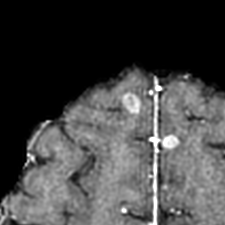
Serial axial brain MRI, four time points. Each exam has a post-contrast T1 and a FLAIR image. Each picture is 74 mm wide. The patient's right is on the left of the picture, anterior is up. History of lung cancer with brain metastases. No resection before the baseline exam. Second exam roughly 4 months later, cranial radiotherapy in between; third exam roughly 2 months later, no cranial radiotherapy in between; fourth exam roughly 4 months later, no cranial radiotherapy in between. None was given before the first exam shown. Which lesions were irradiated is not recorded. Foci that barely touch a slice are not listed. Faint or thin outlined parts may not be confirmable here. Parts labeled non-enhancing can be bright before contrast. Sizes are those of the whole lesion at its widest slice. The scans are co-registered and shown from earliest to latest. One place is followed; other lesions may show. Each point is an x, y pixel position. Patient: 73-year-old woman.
First exam: 7 × 6 mm, 0.11 mL, (170, 142).
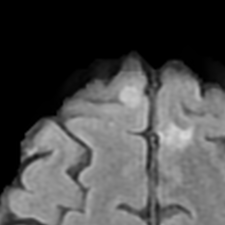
First exam, FLAIR: edema 10 × 9 mm at this level, 0.33 mL in all.
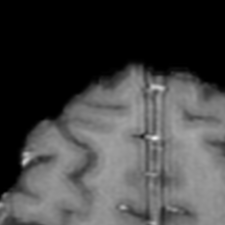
Second exam: no lesion outlined at this place.
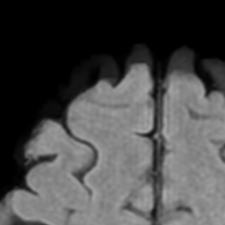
Second exam, FLAIR image.
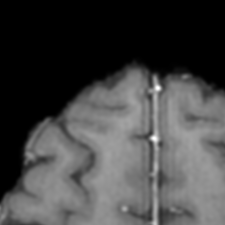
Third exam: no lesion outlined at this place.
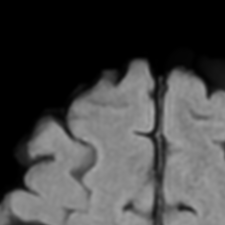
Third exam, FLAIR image.
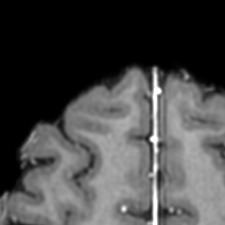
Fourth exam: no lesion outlined at this place.
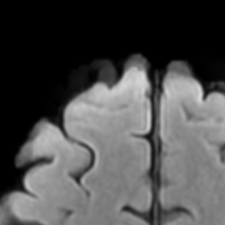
Fourth exam, FLAIR image.
Findings: Target: a metastasis in the left frontal lobe. On the second exam, it is not outlined any more (7 mm before). On the third exam, it still has no outline. On the fourth exam, it still has no outline.
Impression: Lesion in the left frontal lobe: no longer outlined.